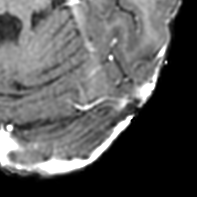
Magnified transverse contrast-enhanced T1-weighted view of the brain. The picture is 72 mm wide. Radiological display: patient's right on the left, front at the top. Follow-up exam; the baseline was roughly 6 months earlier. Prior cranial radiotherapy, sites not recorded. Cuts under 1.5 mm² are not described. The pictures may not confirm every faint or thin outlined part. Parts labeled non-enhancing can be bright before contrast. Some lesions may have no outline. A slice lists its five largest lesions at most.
A resection cavity of 7 × 6 mm lies near the tentorium on the left.